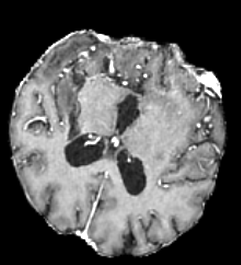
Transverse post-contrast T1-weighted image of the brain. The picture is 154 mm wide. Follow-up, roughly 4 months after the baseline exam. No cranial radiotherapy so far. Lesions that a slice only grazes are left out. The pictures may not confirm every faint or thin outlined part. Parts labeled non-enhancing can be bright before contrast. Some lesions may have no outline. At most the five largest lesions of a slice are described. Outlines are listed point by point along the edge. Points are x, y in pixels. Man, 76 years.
There is a surgical cavity in the right cerebral hemisphere, 14 × 12 mm on this slice. Position: outline 74,66 80,66 89,76 84,79 83,85 73,85 71,82 71,72 69,67. There is enhancement along the surgical cavity in the right cerebral hemisphere, measuring 7 × 3 mm. It is faint on this slice. In the picture: outline 74,69 82,70 84,71 84,74 77,73.